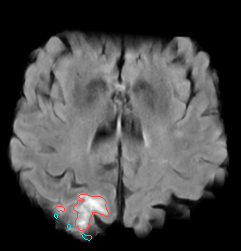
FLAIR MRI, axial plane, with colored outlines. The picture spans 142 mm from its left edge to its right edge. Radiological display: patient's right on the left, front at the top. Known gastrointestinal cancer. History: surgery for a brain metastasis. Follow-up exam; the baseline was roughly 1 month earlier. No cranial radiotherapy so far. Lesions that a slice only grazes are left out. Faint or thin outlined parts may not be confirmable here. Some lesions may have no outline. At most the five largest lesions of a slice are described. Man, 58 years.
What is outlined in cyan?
A lesion, 2 mm, lies in the right parietal lobe. Outlined tumor tissue over the right frontoparietal region measures 16 mm from end to end in two parts.
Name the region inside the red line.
FLAIR-bright signal (edema or treatment change), covering 2.4 cm² of this slice.